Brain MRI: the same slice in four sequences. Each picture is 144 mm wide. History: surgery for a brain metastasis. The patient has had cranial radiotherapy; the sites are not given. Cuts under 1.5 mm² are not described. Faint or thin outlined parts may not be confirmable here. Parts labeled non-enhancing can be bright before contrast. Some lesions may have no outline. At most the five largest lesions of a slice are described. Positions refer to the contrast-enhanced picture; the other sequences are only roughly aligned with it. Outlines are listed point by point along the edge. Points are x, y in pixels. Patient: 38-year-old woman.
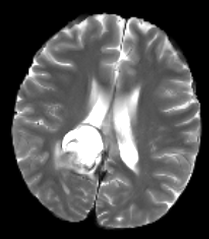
T2-weighted image.
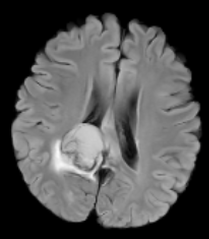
T2 FLAIR image.
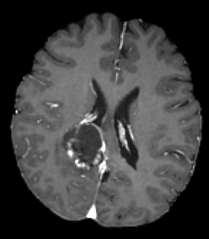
Contrast-enhanced T1-weighted image.
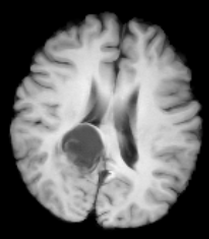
Pre-contrast T1-weighted image.
Findings: There is a surgical cavity in the right cerebral hemisphere, 30 × 22 mm on this slice. T2/FLAIR-bright signal of 39 × 32 mm, edema or treatment change, borders it. Position: outline (81, 125) (95, 126) (102, 140) (102, 147) (97, 152) (92, 167) (80, 163) (71, 149) (72, 143) (78, 141) (77, 139) (71, 137) (71, 133) (75, 131) (76, 134) (77, 133). There is enhancement along the surgical cavity in the right cerebral hemisphere, measuring 33 × 28 mm in two parts. The bright signal around the cavity reaches it. Location in the picture: parts at outline (69, 137) (75, 137) (76, 139) (78, 139) (78, 142) (74, 142) (72, 144) (71, 148) (74, 150) (75, 154) (78, 156) (79, 161) (81, 163) (88, 164) (91, 169) (89, 170) (79, 169) (74, 164) (75, 159) (74, 158) (71, 159) (66, 155) (66, 140) and outline (87, 122) (94, 123) (102, 129) (103, 136) (105, 138) (105, 142) (106, 143) (105, 152) (101, 154) (102, 157) (100, 159) (99, 163) (95, 166) (92, 165) (92, 162) (96, 156) (97, 150) (102, 146) (102, 141) (100, 139) (99, 132) (96, 130) (93, 126) (90, 125) (83, 125) (79, 128) (78, 133) (75, 135) (75, 126) (77, 125) (78, 123) (86, 123).
Impression: Enhancement along the surgical cavity in the right cerebral hemisphere.